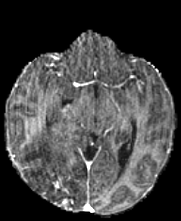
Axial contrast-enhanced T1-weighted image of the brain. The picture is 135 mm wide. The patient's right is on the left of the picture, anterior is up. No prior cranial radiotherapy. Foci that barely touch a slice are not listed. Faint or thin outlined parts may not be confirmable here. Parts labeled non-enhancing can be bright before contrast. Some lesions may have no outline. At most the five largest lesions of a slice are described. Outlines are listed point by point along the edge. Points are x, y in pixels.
- A resection cavity of 20 × 16 mm lies in the right parieto-occipital region. Position: outline 58,183 64,190 68,190 74,196 74,200 67,204 65,209 60,204 60,201 64,201 67,199 69,197 68,196 61,197 59,200 53,200 54,190.
- There is enhancing tissue at the cavity margin in the right parieto-occipital region, measuring 9 × 8 mm. Position: outline 60,176 60,183 62,184 62,187 60,187 60,186 58,184 57,186 54,187 53,185 53,181 55,181 57,180 59,178.